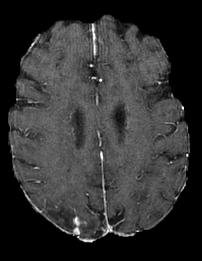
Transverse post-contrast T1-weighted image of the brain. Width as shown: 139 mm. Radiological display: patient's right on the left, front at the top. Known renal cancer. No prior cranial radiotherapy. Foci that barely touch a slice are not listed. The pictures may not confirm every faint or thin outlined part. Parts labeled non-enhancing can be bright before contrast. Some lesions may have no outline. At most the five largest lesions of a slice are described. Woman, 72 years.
- An enhancing metastasis, 12 × 6 mm, lies in the right parieto-occipital region.